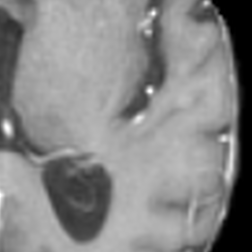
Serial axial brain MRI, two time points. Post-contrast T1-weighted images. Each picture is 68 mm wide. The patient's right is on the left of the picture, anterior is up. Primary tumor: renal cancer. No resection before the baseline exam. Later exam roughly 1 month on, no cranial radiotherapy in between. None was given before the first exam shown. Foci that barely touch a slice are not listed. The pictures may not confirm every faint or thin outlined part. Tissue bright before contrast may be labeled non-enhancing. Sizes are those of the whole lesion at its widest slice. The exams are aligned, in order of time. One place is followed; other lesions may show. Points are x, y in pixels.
First exam: 5 mm, 0.04 mL, faint, (184, 101).
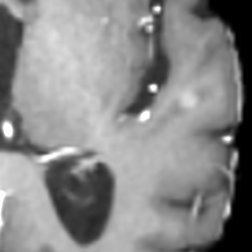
Second exam: 6 × 5 mm, 0.09 mL, (189, 98).
{"lesion": "lesion in the left temporal lobe", "second exam": "measures 6 mm against 5 mm before (volume 0.04 to 0.09 mL)"}